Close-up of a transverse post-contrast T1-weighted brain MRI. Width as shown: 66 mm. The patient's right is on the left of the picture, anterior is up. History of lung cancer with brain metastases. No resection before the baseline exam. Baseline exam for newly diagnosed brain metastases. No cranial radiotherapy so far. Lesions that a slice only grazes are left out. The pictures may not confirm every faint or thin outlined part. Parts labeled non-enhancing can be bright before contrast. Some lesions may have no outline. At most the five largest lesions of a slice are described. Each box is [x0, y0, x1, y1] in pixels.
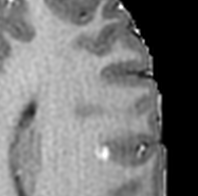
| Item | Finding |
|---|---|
| Lesion 1 | enhancing nodule in the left frontal lobe, 6 × 5 mm; box [95, 147, 111, 162] |